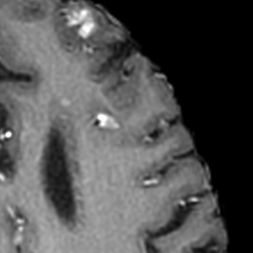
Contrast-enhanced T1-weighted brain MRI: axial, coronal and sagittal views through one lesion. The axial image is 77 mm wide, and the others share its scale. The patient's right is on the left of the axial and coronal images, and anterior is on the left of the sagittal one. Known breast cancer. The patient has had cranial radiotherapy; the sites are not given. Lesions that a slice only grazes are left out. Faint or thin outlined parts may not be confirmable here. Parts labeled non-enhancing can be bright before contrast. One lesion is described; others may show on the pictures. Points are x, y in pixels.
Axial: 9 × 5 mm, (108, 122).
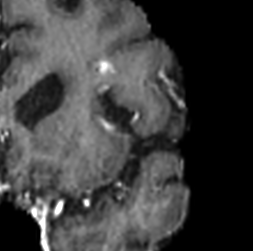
Coronal: 7 × 6 mm, (103, 66).
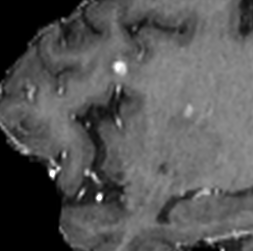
Sagittal: 6 × 5 mm, (119, 66).
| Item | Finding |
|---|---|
| Lesion | enhancing metastasis in the left frontal lobe |
| Size | 9 × 5 mm axial, 6 mm high, 0.09 mL |